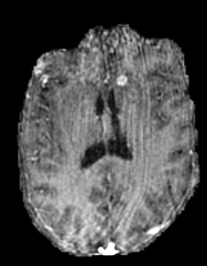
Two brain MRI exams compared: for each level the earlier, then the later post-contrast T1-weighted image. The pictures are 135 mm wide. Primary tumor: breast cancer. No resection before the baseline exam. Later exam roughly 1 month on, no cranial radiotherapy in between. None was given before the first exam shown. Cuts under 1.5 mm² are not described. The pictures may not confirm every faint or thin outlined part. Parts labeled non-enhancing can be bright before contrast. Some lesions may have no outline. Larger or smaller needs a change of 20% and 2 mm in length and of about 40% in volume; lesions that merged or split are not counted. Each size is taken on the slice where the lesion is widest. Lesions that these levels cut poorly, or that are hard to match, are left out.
Level 1, earlier: lesion in the left cerebral hemisphere, 8 mm.
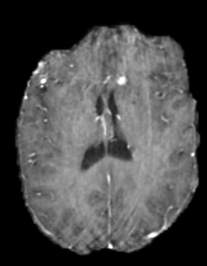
Level 1, later: the lesion in the left cerebral hemisphere measures 8 mm, previously 8 mm (volume 0.27 to 0.21 mL).
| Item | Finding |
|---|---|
| Outlined metastases | 1 earlier, 1 later |
| Their volume | 0.27 to 0.21 mL |